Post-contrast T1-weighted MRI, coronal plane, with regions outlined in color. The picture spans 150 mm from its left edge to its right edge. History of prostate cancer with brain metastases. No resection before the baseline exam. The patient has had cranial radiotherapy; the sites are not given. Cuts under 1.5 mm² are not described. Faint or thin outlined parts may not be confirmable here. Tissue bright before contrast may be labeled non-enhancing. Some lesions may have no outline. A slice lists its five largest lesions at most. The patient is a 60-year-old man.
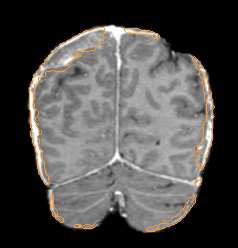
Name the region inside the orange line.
A sheet-like enhancing lesion on both sides of the midline measures 126 mm from end to end in four parts. A sheet-like enhancing lesion over the right cerebellar hemisphere measures 34 mm from end to end in three parts. There is a plaque-like enhancing deposit over the left cerebellar hemisphere, measuring 38 mm long and up to 4 mm thick. It barely stands out from the surrounding brain here.